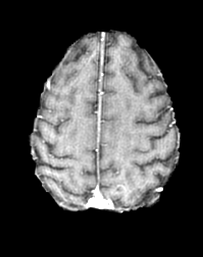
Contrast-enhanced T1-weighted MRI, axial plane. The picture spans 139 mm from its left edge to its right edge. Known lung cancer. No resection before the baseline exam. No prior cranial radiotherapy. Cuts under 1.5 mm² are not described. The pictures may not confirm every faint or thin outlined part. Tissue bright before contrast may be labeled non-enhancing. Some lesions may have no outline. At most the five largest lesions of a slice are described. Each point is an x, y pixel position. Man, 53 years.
Findings: There is a lesion in the left parietal lobe, measuring 11 × 8 mm. Position: (119, 189).
Impression: Lesion in the left parietal lobe.